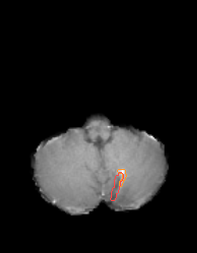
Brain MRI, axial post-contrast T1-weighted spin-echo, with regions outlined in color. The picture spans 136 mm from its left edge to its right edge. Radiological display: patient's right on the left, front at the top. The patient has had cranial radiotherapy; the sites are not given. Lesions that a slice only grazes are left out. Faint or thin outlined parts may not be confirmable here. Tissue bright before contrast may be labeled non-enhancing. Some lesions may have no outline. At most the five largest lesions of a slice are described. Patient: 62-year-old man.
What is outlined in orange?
In the left cerebellar hemisphere there is enhancement along the surgical cavity, 11 mm long and up to 3 mm thick.
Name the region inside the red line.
A resection cavity of 20 × 5 mm lies in the left cerebellar hemisphere.